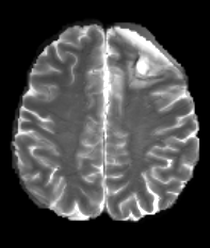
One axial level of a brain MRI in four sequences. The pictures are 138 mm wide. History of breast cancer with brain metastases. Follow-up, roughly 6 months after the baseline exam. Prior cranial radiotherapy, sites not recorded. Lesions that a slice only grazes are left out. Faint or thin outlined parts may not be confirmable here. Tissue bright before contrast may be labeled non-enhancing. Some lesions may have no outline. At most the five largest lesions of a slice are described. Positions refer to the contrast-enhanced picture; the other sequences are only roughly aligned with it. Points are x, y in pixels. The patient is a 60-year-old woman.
T2-weighted image.
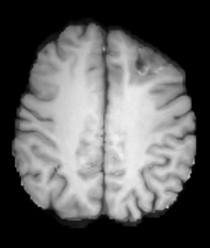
Pre-contrast T1-weighted image.
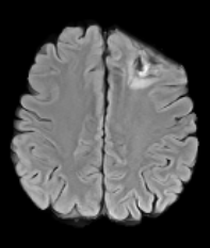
FLAIR image.
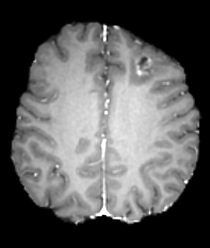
Post-contrast T1-weighted image.
Findings: Postoperative cavity in the left frontal lobe, 21 × 18 mm. T2/FLAIR-bright signal of 24 × 18 mm, edema or treatment change, borders it. Position: (148, 62). There is enhancement along the surgical cavity in the left frontal lobe, measuring 11 × 6 mm. It lies within the bright signal around the cavity. Position: (139, 71).
Impression: Enhancing tissue at the cavity margin in the left frontal lobe.